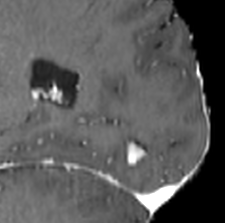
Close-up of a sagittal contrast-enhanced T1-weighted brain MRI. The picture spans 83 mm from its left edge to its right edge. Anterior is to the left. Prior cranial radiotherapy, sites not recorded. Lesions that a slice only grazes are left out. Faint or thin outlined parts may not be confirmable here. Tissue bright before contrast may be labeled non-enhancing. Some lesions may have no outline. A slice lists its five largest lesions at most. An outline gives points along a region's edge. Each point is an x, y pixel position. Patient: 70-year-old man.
- A lesion near the tentorium on the left measures 14 × 11 mm. It has a part labeled non-enhancing. Location in the picture: outline (128, 142) (145, 144) (149, 148) (148, 166) (146, 172) (140, 176) (125, 176) (123, 174) (123, 162).